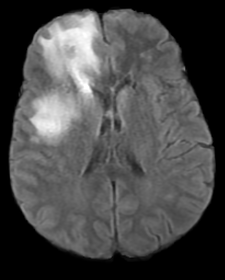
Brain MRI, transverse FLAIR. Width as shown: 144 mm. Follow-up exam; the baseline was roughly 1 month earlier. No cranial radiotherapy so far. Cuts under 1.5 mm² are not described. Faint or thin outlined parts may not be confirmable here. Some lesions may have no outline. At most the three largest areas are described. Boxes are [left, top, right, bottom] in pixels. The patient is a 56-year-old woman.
Findings: An area of bright signal 90 × 48 mm across, in keeping with edema, touches no outlined lesion on this slice. Extent of the bright signal: box [30, 12, 100, 144].